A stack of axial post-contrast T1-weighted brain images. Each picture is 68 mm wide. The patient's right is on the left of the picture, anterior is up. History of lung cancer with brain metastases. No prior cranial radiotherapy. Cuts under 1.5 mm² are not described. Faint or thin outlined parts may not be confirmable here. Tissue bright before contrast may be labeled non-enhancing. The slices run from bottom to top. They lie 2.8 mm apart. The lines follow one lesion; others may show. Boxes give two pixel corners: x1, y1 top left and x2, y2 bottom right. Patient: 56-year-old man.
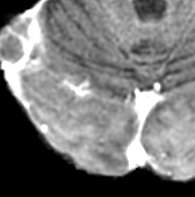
Slice 1: the lesion has no outline here.
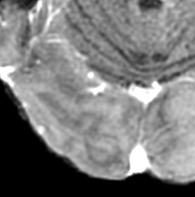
Slice 2: 8 × 7 mm, faint, box x1=95 y1=138 x2=116 y2=160.
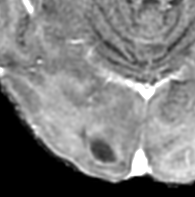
Slice 3: 17 × 15 mm, with a non-enhancing core, box x1=85 y1=122 x2=126 y2=168.
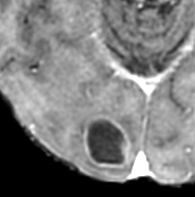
Slice 4: 20 × 17 mm, with a non-enhancing core, box x1=83 y1=116 x2=132 y2=170.
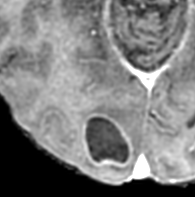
Slice 5: 22 × 18 mm, with a non-enhancing core, box x1=79 y1=114 x2=134 y2=168.
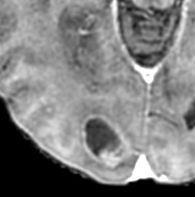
Slice 6: 21 × 16 mm, with a non-enhancing core, box x1=82 y1=114 x2=132 y2=166.
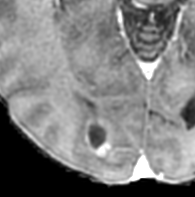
Slice 7: 16 × 12 mm, with a non-enhancing core, box x1=85 y1=118 x2=116 y2=158.
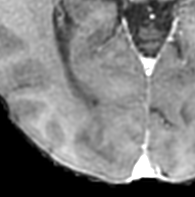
Slice 8: 8 × 6 mm, faint, box x1=89 y1=128 x2=106 y2=148.
- There is a largely non-enhancing lesion near the tentorium on the right.
- Overall size: 22 × 18 mm axially, 18 mm craniocaudally; volume 3.1 mL.
- About 49% of the lesion does not enhance.